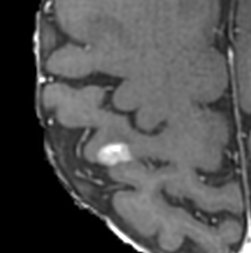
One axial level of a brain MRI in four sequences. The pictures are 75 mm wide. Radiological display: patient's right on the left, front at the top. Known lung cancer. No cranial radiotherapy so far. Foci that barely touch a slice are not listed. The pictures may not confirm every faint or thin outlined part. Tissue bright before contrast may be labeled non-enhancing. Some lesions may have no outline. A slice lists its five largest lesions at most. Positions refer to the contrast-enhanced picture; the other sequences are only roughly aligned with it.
Post-contrast T1-weighted image.
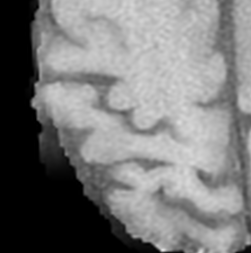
Pre-contrast T1-weighted image.
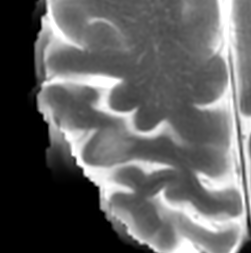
T2-weighted image.
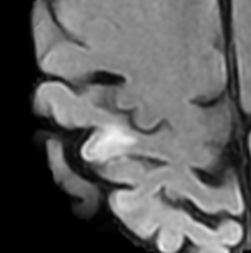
FLAIR image.
Findings: In the right parietal lobe there is an enhancing metastasis, 12 × 8 mm. Bright T2/FLAIR signal (edema) of 17 × 10 mm surrounds it.
Impression: Enhancing metastasis in the right parietal lobe.